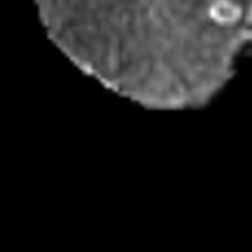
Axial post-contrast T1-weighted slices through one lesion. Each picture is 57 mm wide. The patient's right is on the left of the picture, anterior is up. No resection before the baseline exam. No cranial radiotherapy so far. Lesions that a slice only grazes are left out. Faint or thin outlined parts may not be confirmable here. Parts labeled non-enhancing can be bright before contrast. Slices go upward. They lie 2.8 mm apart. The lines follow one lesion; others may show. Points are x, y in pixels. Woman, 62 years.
Slice 1: the lesion has no outline here.
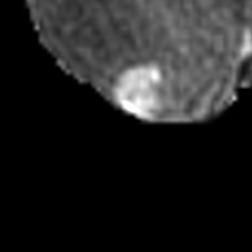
Slice 2: 13 × 12 mm, (137, 87).
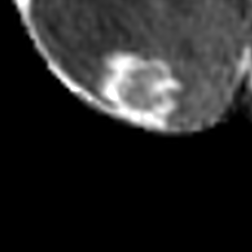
Slice 3: 20 × 17 mm, with a non-enhancing core, (142, 89).
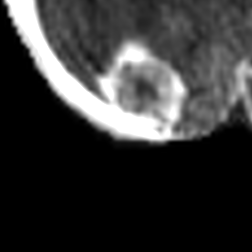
Slice 4: 23 × 20 mm, with a non-enhancing core, (143, 89).
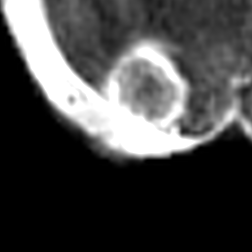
Slice 5: 26 × 21 mm, with a non-enhancing core, (143, 85).
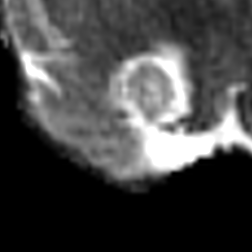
Slice 6: 24 × 20 mm, with a non-enhancing core, (152, 88).
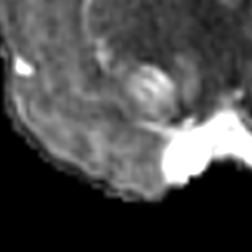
Slice 7: 21 × 16 mm, (154, 91).
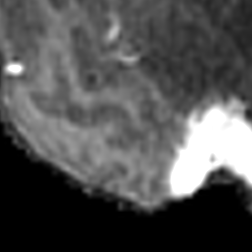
Slice 8: the lesion has no outline here.
Findings: There is an enhancing mass in the right cerebellar hemisphere. Overall size: 26 × 21 mm axially, 17 mm craniocaudally; volume 3.9 mL. The non-enhancing core makes up 26% of its volume.